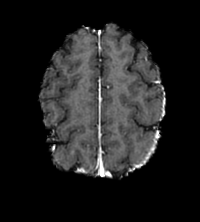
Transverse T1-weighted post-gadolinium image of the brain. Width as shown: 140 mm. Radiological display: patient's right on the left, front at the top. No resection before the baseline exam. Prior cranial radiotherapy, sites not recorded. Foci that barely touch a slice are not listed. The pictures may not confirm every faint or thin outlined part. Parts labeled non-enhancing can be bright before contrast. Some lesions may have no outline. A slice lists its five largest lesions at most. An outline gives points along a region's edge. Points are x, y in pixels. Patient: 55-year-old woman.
- There is a plaque-like enhancing deposit over the left cerebral hemisphere, measuring 64 mm from end to end in three parts. In the picture: parts at outline 156,131 159,132 160,134 160,138 159,138 157,140 157,145 155,147 154,153 149,158 149,160 146,164 144,164 141,168 137,168 133,172 130,172 130,169 131,168 133,168 137,163 140,163 145,159 145,157 147,155 150,149 150,147 154,143 154,141 153,138 154,137 154,134 156,132 and outline 163,92 165,92 165,106 164,107 165,108 165,116 161,120 161,121 158,121 158,119 160,119 161,118 161,108 162,107 162,101 163,100 163,98 162,97 and outline 161,87 164,87 164,90 161,89.